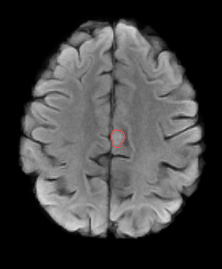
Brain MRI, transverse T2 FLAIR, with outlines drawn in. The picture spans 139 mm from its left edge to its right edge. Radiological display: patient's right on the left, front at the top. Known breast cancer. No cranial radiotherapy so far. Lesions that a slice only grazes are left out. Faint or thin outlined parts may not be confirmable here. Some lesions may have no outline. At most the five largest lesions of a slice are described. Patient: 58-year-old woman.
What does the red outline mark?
Edema, covering 0.6 cm² of this slice.